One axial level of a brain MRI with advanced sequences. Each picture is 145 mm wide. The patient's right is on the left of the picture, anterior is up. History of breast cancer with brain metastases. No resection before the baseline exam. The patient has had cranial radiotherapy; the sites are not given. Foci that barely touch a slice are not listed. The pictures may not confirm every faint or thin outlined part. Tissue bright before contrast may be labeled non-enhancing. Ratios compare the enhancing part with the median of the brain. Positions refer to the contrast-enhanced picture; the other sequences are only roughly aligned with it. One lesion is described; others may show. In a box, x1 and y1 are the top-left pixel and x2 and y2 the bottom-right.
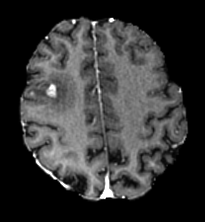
Contrast-enhanced T1-weighted image.
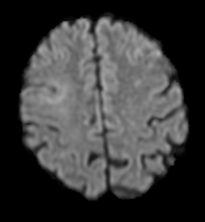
Diffusion-weighted image.
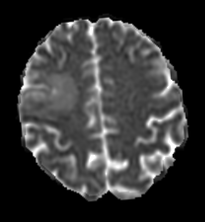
ADC map.
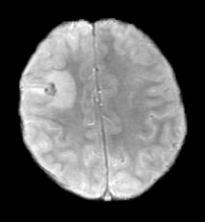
Susceptibility-weighted image.
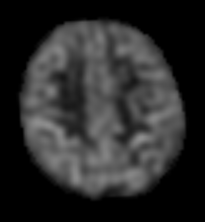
ASL perfusion image.
{"lesion": "enhancing lesion in the right frontal lobe, 12 × 10 mm; box x1=45 y1=83 x2=57 y2=98", "ADC": "ratio 1.3", "susceptibility": "no marked signal loss", "perfusion": "ratio 1.3"}